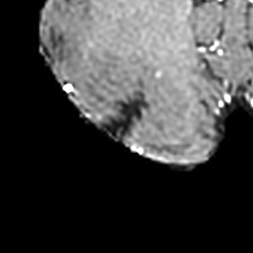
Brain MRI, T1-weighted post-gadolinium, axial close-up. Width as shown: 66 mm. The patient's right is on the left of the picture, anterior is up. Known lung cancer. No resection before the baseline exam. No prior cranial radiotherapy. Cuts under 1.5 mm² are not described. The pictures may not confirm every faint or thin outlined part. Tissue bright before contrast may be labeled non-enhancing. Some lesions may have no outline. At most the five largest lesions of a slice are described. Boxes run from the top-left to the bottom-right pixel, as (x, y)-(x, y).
- An enhancing lesion in the right cerebellar hemisphere measures 3 mm. Location in the picture: box (155, 69)-(163, 79).